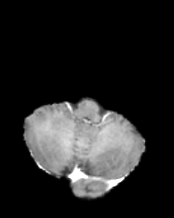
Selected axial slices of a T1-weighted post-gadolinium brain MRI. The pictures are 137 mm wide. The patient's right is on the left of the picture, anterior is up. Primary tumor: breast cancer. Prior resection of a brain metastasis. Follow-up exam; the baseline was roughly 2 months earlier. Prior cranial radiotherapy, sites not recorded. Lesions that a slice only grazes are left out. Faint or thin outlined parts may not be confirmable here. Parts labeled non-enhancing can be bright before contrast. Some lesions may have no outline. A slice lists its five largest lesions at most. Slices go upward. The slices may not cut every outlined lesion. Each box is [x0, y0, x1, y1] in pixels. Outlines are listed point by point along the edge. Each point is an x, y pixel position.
Slice 1: No metastasis is outlined at this level.
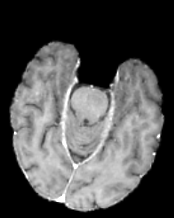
Slice 2: No lesion marked on this slice.
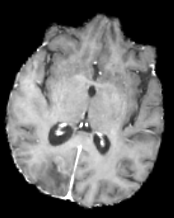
Slice 3: Enhancement along the surgical cavity in the right parieto-occipital region, 16 × 11 mm in two parts, parts at outline 56,156 64,157 65,166 61,166 62,164 60,160 57,163 and outline 60,165 60,168 61,169 66,170 68,173 60,173 59,172 57,172 57,166; surgical cavity in the right parieto-occipital region, 33 × 27 mm.
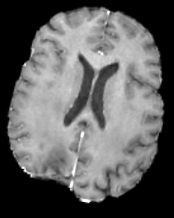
Slice 4: Enhancing tissue at the cavity margin in the right parieto-occipital region, 20 × 13 mm in two parts; surgical cavity in the right parieto-occipital region, 14 × 12 mm.
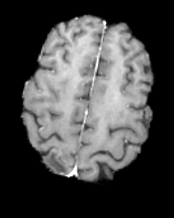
Slice 5: No metastasis is outlined at this level.
- Surgical cavity in the right parieto-occipital region, 33 × 27 mm, with 2.0 mL of enhancing tissue at its margin.